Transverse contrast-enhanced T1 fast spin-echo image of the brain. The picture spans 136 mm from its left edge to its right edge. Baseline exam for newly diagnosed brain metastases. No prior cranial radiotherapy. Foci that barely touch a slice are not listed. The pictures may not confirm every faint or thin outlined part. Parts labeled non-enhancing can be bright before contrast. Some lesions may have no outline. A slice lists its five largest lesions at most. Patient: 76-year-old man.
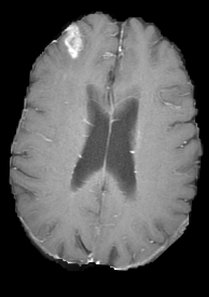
A metastasis, 23 × 12 mm, lies in the right frontal lobe. It has a part labeled non-enhancing.